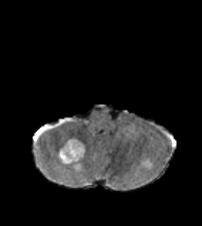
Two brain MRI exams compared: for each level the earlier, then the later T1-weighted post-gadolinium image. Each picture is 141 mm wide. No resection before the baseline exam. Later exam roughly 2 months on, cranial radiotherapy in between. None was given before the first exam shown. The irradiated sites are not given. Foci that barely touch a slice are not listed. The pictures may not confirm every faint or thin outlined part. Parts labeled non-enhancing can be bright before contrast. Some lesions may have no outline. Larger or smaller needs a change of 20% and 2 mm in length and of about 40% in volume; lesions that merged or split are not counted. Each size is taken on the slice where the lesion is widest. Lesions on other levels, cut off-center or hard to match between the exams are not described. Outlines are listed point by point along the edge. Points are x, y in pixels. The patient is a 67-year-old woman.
Level 1, earlier: lesion in the right cerebellar hemisphere, 25 mm, outline 68,139 77,139 81,141 86,149 84,158 78,162 81,164 81,169 77,171 73,164 65,165 58,157 58,152.
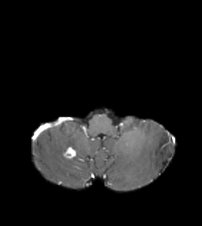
Level 1, later: the lesion in the right cerebellar hemisphere has a volume of 0.37 mL, previously 3.4 mL, outline 67,148 74,148 75,156 73,159 66,159 63,156 63,153 67,150.
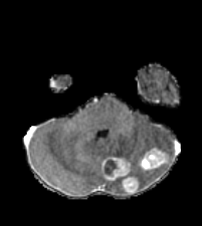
Level 2, earlier: lesion in the left cerebellar hemisphere, 32 mm, outline 108,156 125,159 131,164 131,171 128,174 128,176 138,179 139,188 137,192 134,194 125,192 121,183 126,178 125,177 117,178 114,181 105,180 101,173 101,162; lesion in the left posterior fossa, 21 mm, outline 153,148 158,148 161,151 165,152 168,155 168,163 162,165 159,168 145,171 141,168 141,160 144,157 145,153.
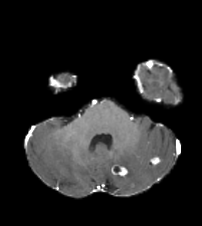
Level 2, later: the lesion in the left cerebellar hemisphere has a volume of 0.50 mL, previously 3.8 mL, outline 114,164 125,166 129,173 125,176 115,176 110,171; the lesion in the left posterior fossa decreased from 21 to 11 mm (volume 2.6 to 0.23 mL), outline 155,156 159,156 159,158 161,159 159,164 156,166 153,165 149,166 151,162 151,158 153,158.
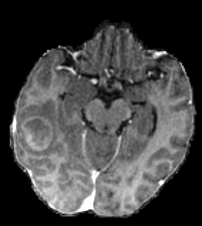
Level 3, earlier: lesion in the right temporal lobe, 26 mm, outline 32,115 48,121 53,132 50,145 41,152 28,149 21,136 21,124.
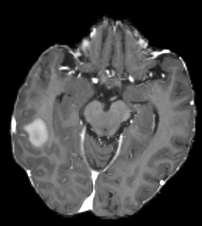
Level 3, later: the lesion in the right temporal lobe has a surgical cavity outlined in its place.
Findings: Among the lesions described: one smaller and one replaced by a cavity.